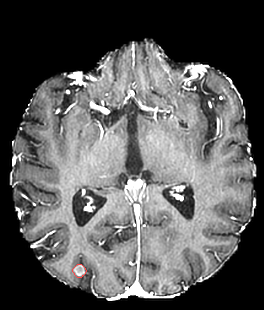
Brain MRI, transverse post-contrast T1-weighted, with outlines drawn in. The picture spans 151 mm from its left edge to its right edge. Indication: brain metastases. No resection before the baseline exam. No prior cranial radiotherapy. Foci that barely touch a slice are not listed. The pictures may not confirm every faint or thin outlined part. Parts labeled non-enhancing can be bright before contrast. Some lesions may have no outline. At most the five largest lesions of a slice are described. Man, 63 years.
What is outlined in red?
There is a metastasis in the right parieto-occipital region, measuring 8 × 7 mm.